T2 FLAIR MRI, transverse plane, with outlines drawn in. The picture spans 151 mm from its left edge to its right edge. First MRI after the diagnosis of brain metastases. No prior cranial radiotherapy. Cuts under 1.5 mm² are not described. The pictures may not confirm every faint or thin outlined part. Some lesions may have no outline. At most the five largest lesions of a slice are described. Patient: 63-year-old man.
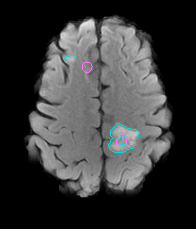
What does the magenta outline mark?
A metastasis in the right frontal lobe measures 8 × 7 mm. There is a lesion in the left frontoparietal region, measuring 8 × 8 mm.
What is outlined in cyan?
FLAIR-bright signal (edema), covering 3.3 cm² of this slice.